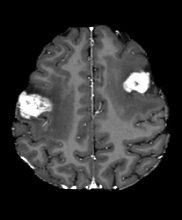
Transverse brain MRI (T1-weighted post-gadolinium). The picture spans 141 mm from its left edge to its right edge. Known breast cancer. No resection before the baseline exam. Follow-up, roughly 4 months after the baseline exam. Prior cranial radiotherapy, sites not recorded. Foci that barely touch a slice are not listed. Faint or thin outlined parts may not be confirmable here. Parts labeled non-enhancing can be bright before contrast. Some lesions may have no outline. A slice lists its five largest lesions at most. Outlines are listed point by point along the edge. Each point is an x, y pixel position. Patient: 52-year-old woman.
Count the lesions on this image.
Two: 28 × 22 mm in the right frontoparietal region and 24 × 19 mm in the left frontal lobe.
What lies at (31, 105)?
In the right frontoparietal region there is an enhancing lesion, 28 × 22 mm.
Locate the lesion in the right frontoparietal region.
Outline (23, 91) (28, 94) (35, 93) (48, 98) (53, 105) (52, 111) (39, 116) (37, 119) (33, 117) (30, 119) (23, 118) (19, 101) (19, 96).